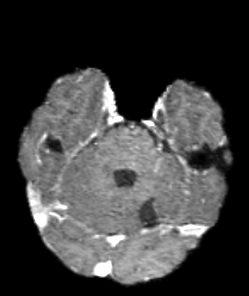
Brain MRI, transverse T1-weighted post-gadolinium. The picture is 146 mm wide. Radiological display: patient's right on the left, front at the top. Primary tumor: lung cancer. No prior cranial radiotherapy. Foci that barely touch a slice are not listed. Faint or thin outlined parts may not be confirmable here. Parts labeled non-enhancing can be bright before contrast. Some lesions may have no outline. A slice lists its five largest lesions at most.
{"cavity": "in the left cerebellar hemisphere, 21 × 15 mm"}